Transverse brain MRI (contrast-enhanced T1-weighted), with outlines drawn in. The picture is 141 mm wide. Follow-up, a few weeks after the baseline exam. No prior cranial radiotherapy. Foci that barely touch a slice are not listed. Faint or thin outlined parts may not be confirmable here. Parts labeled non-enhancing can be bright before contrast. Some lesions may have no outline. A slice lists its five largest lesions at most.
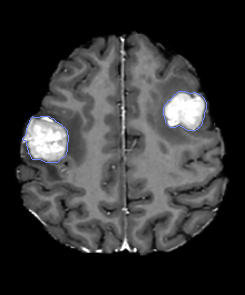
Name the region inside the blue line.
In the right frontoparietal region there is an enhancing mass, 30 × 26 mm. An enhancing metastasis in the left frontal lobe measures 26 × 24 mm.